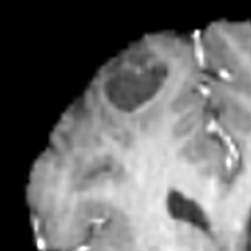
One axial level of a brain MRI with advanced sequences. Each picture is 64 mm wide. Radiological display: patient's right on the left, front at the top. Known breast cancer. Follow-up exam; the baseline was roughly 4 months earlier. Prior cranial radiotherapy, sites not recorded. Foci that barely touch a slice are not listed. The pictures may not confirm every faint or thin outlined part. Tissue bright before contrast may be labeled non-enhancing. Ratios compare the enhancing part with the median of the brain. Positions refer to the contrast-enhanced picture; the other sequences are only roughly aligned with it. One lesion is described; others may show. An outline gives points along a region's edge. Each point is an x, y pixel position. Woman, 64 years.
Contrast-enhanced T1-weighted image.
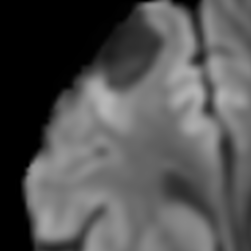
Diffusion-weighted image.
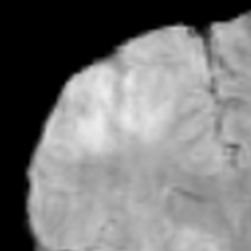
Susceptibility-weighted image.
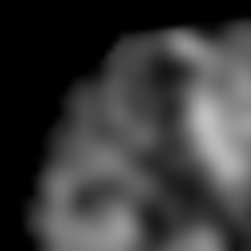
Arterial spin labeling perfusion image.
- A largely non-enhancing lesion in the right frontal lobe measures 20 × 15 mm. Location in the picture: outline (140, 49) (163, 57) (173, 70) (173, 80) (147, 112) (122, 118) (104, 108) (101, 85) (113, 65).
- There is no marked susceptibility signal loss in it.